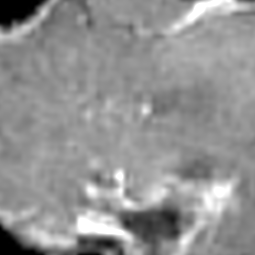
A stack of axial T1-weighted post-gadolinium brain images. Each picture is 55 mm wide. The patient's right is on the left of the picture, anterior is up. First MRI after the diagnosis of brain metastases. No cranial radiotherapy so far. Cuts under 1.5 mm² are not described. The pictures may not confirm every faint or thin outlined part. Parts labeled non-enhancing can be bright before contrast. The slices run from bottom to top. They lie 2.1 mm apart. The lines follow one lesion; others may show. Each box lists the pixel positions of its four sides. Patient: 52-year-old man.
Slice 1: the lesion has no outline here.
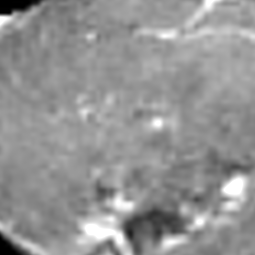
Slice 2: 8 × 7 mm, faint, box left=144, top=101, right=178, bottom=133.
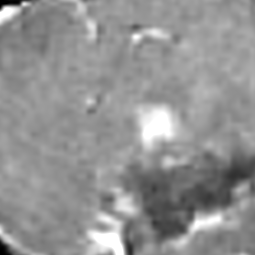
Slice 3: 16 × 11 mm in two parts, parts at box left=139, top=103, right=185, bottom=153 and box left=162, top=155, right=185, bottom=169.
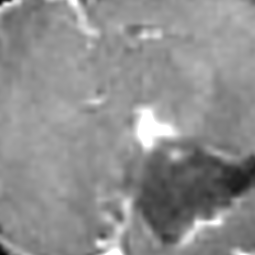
Slice 4: 15 × 11 mm in two parts, parts at box left=132, top=103, right=185, bottom=156 and box left=167, top=145, right=187, bottom=159.
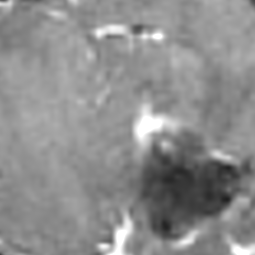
Slice 5: 13 × 12 mm, box left=132, top=103, right=185, bottom=153.
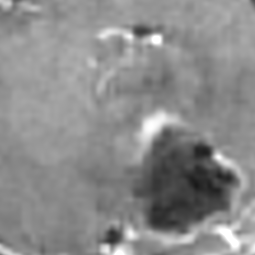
Slice 6: 13 × 7 mm, box left=132, top=110, right=183, bottom=159.
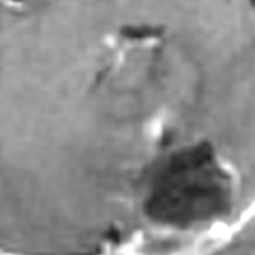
Slice 7: 10 × 6 mm, box left=142, top=110, right=172, bottom=154.
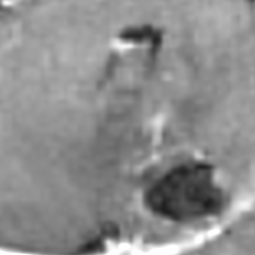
Slice 8: 4 mm, box left=152, top=113, right=166, bottom=133.
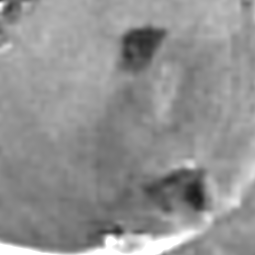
Slice 9: the lesion has no outline here.
Findings: There is enhancement along the surgical cavity in the left medial cerebellum. It extends over 16 mm in the axial plane and 15 mm in height; volume 0.87 mL.